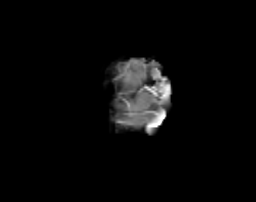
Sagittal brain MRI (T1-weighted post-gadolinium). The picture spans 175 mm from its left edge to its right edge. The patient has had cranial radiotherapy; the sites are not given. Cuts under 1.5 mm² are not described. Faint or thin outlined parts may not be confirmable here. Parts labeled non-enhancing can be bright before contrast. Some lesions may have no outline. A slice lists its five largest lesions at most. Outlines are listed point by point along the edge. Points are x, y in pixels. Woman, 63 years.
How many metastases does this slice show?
Two: 6 × 3 mm over the right frontotemporal region and 44 mm from end to end in four parts on the right.
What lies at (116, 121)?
There is a sheet-like enhancing lesion over the right frontotemporal region, measuring 6 × 3 mm.
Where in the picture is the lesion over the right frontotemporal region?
Outline 115,120 118,120 120,122 123,122 122,124 116,124 115,123.